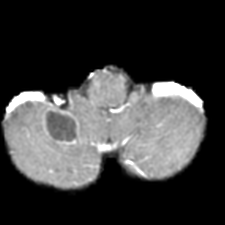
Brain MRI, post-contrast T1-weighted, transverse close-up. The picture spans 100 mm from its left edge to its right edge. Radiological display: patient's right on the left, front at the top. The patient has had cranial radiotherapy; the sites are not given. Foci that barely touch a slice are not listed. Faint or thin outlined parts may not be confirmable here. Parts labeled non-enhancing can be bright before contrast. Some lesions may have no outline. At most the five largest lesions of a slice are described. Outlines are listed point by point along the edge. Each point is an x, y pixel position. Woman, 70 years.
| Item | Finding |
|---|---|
| Lesion 1 | largely non-enhancing lesion in the right cerebellar hemisphere, 21 × 16 mm; outline (48, 107) (64, 110) (79, 119) (82, 137) (78, 143) (62, 147) (48, 140) (42, 132) (42, 111) |